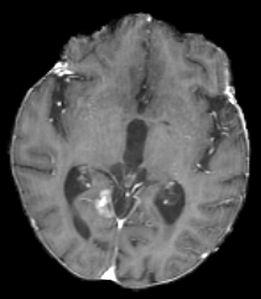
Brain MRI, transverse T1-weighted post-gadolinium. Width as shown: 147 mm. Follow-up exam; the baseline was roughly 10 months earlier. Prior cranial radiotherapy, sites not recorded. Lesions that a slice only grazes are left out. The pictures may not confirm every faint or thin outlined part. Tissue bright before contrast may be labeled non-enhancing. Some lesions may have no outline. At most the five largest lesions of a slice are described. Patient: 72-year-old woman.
In the right parieto-occipital region there is an enhancing lesion, 17 × 12 mm.